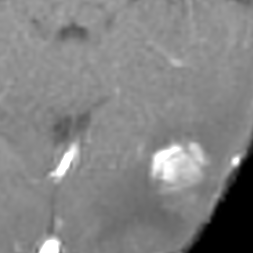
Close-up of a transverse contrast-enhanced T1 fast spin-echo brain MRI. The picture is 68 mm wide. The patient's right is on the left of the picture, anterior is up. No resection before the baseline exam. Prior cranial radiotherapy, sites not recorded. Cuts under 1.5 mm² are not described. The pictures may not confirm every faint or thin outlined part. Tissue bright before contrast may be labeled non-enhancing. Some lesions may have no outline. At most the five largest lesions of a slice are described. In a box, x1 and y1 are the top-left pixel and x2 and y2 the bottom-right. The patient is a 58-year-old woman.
Findings: Near the tentorium on the left there is a metastasis, 22 × 17 mm. It has a non-enhancing center. Position: box x1=153 y1=135 x2=213 y2=216.
Impression: Enhancing lesion near the tentorium on the left.